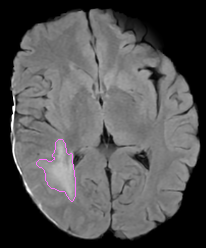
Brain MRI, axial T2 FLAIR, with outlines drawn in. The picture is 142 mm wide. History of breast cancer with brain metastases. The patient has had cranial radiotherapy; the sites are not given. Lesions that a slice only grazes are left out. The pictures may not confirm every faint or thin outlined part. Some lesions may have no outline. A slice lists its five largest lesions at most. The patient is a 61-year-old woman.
Magenta: FLAIR-bright signal (edema or treatment change).